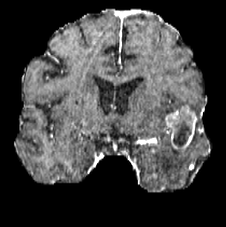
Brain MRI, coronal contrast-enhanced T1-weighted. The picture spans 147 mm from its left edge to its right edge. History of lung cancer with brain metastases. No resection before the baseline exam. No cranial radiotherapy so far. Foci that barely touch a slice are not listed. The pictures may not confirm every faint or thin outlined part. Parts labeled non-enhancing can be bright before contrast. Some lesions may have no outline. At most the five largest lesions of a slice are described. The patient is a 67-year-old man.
Findings: There is a ring-enhancing lesion in the left cerebral hemisphere, measuring 30 × 22 mm. It is ring-enhancing.
Impression: Ring-enhancing metastasis in the left cerebral hemisphere.